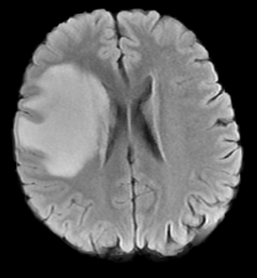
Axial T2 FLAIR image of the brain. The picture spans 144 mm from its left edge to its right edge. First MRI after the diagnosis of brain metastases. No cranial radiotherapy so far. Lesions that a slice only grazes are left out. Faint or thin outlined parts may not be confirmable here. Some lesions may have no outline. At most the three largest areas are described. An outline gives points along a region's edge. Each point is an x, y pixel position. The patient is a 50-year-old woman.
- An area of bright signal 64 × 54 mm across, in keeping with edema, touches no outlined lesion on this slice. Extent of the bright signal: outline (56, 65) (74, 65) (93, 74) (109, 95) (108, 122) (102, 123) (99, 130) (98, 144) (104, 152) (99, 150) (71, 178) (49, 174) (42, 166) (42, 156) (20, 147) (15, 139) (18, 115) (40, 118) (22, 109) (21, 103) (40, 91) (36, 80).